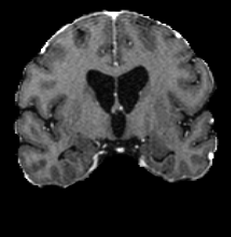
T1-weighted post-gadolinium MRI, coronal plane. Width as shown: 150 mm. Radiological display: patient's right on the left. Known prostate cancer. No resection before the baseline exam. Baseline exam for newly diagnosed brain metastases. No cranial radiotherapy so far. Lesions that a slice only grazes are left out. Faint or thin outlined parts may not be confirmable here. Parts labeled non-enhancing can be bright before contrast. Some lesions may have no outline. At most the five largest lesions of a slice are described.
Findings: Two lesions are outlined on this slice. A sheet-like enhancing lesion over the right frontal region measures 36 mm long and up to 3 mm thick. There is a sheet-like enhancing lesion over the left frontoparietal region, measuring 19 mm from end to end in four parts.
Impression: Multiple brain metastases.